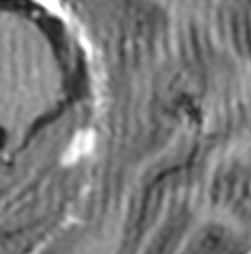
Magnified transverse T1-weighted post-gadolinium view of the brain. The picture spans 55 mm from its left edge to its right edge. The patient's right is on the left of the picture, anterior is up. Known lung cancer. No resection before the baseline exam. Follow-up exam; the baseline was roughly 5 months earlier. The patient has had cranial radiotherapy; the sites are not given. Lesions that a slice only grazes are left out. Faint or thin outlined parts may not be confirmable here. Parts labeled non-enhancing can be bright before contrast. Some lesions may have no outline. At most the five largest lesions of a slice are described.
Near the tentorium on the left there is an enhancing metastasis, 11 × 6 mm.